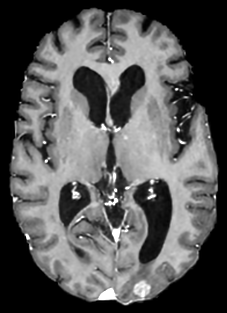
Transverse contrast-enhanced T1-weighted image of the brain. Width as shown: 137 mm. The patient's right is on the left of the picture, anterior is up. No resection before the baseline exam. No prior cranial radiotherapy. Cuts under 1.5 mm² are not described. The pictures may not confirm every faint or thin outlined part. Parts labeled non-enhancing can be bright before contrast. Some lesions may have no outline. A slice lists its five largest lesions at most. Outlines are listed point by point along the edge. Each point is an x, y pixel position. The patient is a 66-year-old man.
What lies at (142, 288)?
There is an enhancing lesion in the left occipital lobe, measuring 12 × 11 mm.
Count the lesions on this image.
One: 12 × 11 mm in the left occipital lobe.
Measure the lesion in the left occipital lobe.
About 12 × 11 mm.